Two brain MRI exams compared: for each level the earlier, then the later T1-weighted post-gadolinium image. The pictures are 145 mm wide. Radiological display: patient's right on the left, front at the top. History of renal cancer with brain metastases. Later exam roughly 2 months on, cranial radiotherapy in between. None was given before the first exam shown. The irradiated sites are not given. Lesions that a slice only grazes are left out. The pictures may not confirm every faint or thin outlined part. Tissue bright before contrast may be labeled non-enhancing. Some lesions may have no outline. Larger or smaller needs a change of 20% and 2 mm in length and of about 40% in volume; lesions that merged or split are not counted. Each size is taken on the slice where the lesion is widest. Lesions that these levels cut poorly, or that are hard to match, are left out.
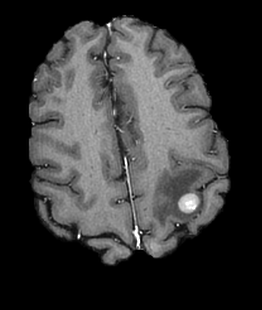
Level 1, earlier: lesion in the left frontoparietal region, 14 mm.
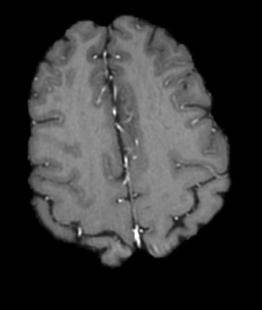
Level 1, later: the lesion in the left frontoparietal region is not outlined any more (14 mm before).
Findings: Outlined metastases on the whole exam: one earlier, none now. Their total volume went from 0.94 to 0 mL. Among the lesions described: one no longer outlined.
Impression: Lesion in the left frontoparietal region: no longer outlined.